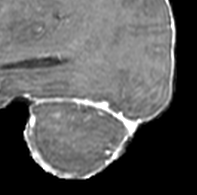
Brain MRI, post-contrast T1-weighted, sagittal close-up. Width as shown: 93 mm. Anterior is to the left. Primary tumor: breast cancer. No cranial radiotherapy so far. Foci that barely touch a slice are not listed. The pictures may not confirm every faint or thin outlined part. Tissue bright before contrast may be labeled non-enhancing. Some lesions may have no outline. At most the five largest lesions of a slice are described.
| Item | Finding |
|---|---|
| Cavity | in the left cerebellar hemisphere, 10 × 8 mm |